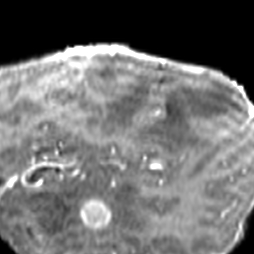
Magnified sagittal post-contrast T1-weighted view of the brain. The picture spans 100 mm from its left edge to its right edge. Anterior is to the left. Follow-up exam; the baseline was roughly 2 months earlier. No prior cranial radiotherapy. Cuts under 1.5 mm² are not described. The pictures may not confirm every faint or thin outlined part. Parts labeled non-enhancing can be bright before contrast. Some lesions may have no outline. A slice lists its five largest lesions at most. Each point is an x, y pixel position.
Enhancement along the surgical cavity in the right frontal lobe measures 18 × 10 mm in three parts. Position: parts at (66, 83) and (64, 67) and (82, 65). In the right cerebral hemisphere there is an enhancing metastasis, 14 × 13 mm. Position: (95, 214).